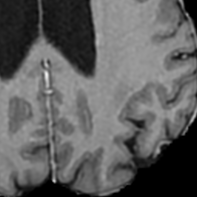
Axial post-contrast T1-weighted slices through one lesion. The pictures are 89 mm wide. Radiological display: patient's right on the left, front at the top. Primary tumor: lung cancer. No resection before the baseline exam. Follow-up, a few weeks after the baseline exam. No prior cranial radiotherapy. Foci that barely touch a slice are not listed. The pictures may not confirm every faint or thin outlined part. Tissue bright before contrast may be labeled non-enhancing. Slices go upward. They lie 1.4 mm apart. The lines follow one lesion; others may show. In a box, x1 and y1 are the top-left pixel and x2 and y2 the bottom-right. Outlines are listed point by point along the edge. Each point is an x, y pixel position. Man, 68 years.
Slice 1: the lesion has no outline here.
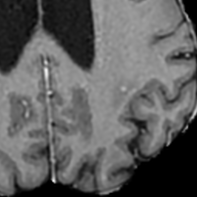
Slice 2: 3 mm, faint, box x1=120 y1=86 x2=127 y2=91.
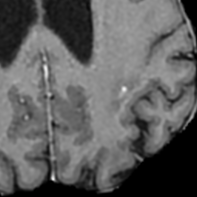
Slice 3: 6 × 3 mm, outline 122,86 126,86 128,90 123,96 119,97.
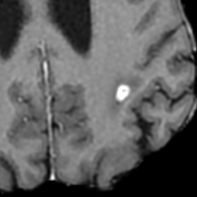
Slice 4: 10 × 8 mm, outline 121,83 131,86 131,95 121,103 115,99 115,89.
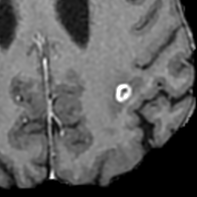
Slice 5: 10 × 8 mm, with a non-enhancing core, outline 121,83 128,83 132,90 131,97 126,102 119,103 115,99 115,89.
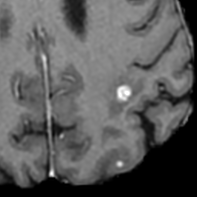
Slice 6: 10 × 8 mm, outline 122,83 128,83 131,86 132,93 127,102 119,103 115,99 115,89.
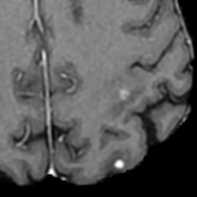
Slice 7: 5 × 5 mm, outline 121,88 130,92 127,100 119,98.
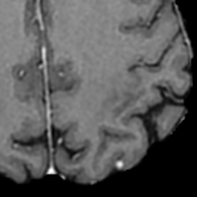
Slice 8: the lesion has no outline here.
- There is an enhancing lesion in the left frontoparietal region.
- It measures 10 × 8 mm in the axial plane and 8 mm in total height, with a volume of 0.25 mL.
- About 5% of the lesion does not enhance.